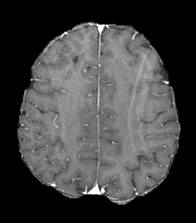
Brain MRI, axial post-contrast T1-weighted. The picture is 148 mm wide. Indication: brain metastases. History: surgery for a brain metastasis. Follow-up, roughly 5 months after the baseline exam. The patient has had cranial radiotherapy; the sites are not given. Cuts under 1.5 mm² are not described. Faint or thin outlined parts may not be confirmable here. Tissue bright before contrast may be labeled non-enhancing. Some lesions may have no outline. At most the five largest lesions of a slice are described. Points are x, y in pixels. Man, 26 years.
A resection cavity of 9 × 4 mm lies in the right frontal lobe. Position: (75, 60).